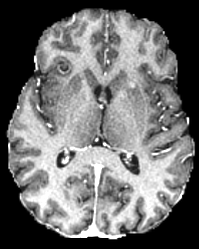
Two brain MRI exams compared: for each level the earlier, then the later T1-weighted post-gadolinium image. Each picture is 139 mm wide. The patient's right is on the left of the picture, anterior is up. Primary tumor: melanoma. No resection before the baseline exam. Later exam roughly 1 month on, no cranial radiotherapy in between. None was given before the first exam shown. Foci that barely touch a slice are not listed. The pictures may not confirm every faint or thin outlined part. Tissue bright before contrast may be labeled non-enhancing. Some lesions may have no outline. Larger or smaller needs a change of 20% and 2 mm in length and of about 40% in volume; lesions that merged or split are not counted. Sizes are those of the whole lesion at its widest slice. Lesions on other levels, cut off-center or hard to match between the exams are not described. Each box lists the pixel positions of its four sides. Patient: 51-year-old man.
Level 1, earlier: lesion in the left deep gray matter, 5 mm, box left=128, top=81, right=135, bottom=88; lesion in the left fronto-insular region, 3 mm, box left=147, top=71, right=151, bottom=74.
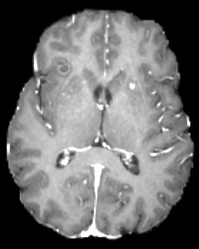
Level 1, later: the lesion in the left deep gray matter is larger: 11 mm, previously 5 mm (volume 0.06 to 0.13 mL), box left=129, top=83, right=138, bottom=93; the lesion in the left fronto-insular region measures 3 mm, previously 3 mm (volume 0.01 to 0.01 mL), box left=148, top=70, right=151, bottom=74.
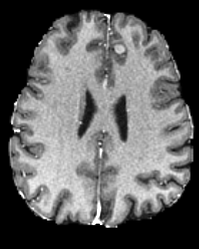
Level 2, earlier: lesion in the left frontal lobe, 9 mm, box left=114, top=44, right=125, bottom=54.
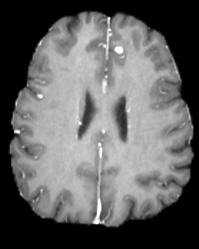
Level 2, later: the lesion in the left frontal lobe measures 10 mm, previously 9 mm (volume 0.22 to 0.17 mL), parts at box left=114, top=46, right=123, bottom=54 and box left=121, top=55, right=124, bottom=57; the lesion in the right frontal lobe is new, measuring 4 mm, box left=39, top=95, right=43, bottom=98.
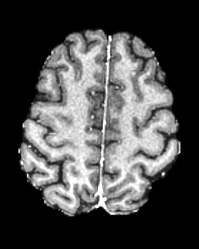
Level 3, earlier: lesion in the left frontal lobe, 4 mm, faint, box left=131, top=72, right=135, bottom=75.
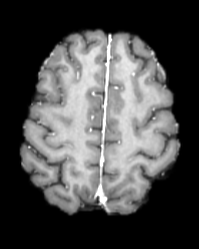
Level 3, later: the lesion in the left frontal lobe measures 3 mm against 4 mm before (volume 0.02 to 0.01 mL), box left=132, top=72, right=134, bottom=75.
Among the lesions described: one larger and one new.